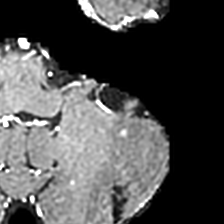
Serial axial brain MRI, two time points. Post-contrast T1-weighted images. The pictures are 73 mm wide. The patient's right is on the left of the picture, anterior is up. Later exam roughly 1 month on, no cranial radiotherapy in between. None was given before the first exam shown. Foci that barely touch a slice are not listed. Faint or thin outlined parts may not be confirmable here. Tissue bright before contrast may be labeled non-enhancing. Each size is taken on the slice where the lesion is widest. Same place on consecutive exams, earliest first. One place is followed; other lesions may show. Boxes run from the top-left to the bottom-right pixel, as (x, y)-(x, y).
First exam: 4 mm, 0.01 mL, box (120, 128)-(129, 139).
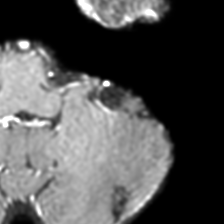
Second exam: no lesion outlined at this place.
A lesion in the left cerebellar hemisphere is followed. On the second exam, it is no longer outlined (previously 4 mm).